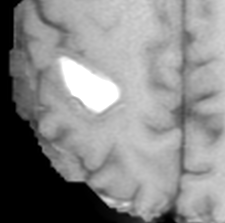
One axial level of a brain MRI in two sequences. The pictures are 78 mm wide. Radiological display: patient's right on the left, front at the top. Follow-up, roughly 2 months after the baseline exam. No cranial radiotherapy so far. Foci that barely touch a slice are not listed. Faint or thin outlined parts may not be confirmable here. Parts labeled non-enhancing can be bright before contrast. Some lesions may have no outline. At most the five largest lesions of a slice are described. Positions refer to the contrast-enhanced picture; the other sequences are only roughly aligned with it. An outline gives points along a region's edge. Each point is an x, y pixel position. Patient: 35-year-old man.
Pre-contrast T1-weighted image.
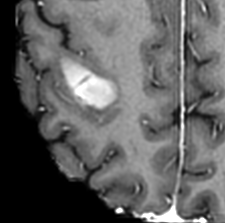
Post-contrast T1-weighted image.
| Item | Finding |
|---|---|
| Lesion 1 | metastasis in the right frontoparietal region, 26 × 13 mm, with a part labeled non-enhancing; outline 61,58 74,60 80,66 84,66 92,76 116,84 121,89 121,100 117,106 112,107 100,117 95,117 66,88 66,84 60,76 60,68 56,65 56,61 |